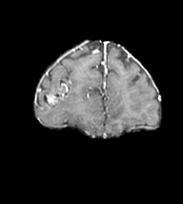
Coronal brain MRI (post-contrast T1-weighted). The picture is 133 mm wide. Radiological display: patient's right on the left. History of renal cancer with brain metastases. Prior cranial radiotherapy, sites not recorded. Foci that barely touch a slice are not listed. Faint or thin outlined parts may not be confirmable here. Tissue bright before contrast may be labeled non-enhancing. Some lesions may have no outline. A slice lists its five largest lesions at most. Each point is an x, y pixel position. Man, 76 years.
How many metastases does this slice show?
One: 23 × 13 mm in two parts in the right frontal lobe.
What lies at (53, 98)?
A metastasis in the right frontal lobe measures 23 × 13 mm in two parts. A non-enhancing core lies within it.